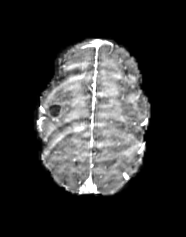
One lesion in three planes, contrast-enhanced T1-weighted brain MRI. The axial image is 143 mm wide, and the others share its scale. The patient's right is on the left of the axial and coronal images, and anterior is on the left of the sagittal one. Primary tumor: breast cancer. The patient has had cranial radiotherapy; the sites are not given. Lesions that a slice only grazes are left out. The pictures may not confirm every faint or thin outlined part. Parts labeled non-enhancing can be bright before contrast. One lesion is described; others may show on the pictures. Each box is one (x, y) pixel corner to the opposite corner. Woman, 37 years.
Axial: 15 × 13 mm, faint, box (47, 102) to (63, 121).
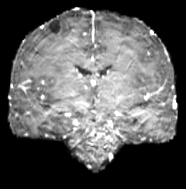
Coronal: 14 × 12 mm, faint, box (47, 18) to (63, 35).
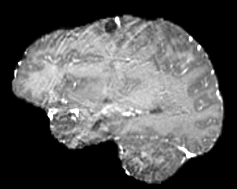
Sagittal: 16 × 15 mm, faint, box (102, 18) to (121, 37).
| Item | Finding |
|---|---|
| Lesion | largely non-enhancing lesion in the right frontal lobe |
| Size | 15 × 13 mm axial, 14 mm high, 1.2 mL |
| Non-enhancing core | 52% |